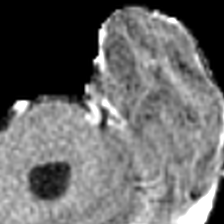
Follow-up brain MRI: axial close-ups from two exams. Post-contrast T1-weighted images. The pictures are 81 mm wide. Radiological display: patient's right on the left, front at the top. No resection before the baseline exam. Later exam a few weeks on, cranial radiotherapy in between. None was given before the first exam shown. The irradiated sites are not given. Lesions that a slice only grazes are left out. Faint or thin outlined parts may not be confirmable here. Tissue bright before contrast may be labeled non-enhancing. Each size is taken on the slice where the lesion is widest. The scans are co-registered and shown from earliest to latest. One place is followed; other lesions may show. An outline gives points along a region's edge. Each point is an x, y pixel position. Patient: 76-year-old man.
First exam: 10 × 7 mm, 0.10 mL, outline (89, 100) (94, 100) (97, 109) (102, 112) (101, 123) (89, 123) (84, 117) (90, 112).
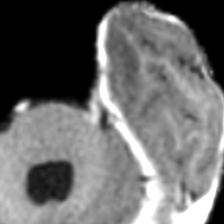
Second exam: 7 × 6 mm, 0.07 mL, outline (93, 104) (100, 106) (99, 123) (89, 123) (82, 115) (84, 111) (91, 111).
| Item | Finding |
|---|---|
| Lesion | metastasis in the left posterior fossa |
| Second exam | measures 7 mm, previously 10 mm (volume 0.10 to 0.07 mL) |